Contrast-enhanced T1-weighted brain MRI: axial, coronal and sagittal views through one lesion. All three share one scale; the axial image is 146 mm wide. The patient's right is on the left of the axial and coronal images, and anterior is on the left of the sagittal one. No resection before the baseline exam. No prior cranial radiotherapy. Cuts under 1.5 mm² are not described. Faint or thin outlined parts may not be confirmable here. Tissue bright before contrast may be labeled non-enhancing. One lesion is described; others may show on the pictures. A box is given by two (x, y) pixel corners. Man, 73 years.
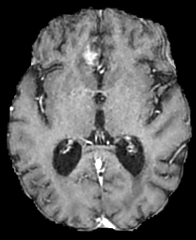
Axial: 16 × 11 mm, box (83, 45)-(98, 65).
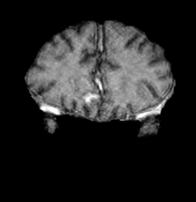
Coronal: 12 × 10 mm, box (83, 92)-(99, 105).
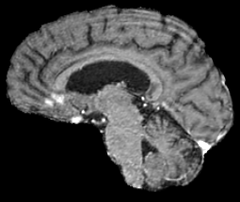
Sagittal: 16 × 11 mm, box (44, 92)-(65, 106).
- The images show a metastatic lesion in the right cerebral hemisphere.
- Overall size: 16 × 11 mm axially, 10 mm craniocaudally; volume 0.59 mL.